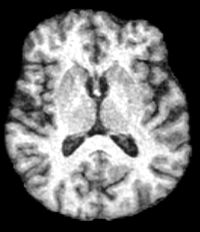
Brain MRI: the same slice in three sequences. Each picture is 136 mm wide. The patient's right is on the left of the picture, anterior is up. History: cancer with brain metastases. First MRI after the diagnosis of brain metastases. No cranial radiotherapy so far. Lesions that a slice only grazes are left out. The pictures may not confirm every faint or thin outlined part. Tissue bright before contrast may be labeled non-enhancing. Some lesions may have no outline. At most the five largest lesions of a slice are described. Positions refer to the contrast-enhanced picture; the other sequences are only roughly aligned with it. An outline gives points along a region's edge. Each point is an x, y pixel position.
Unenhanced T1-weighted image.
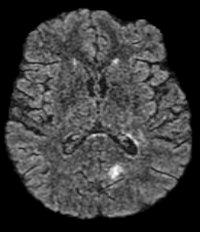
FLAIR image.
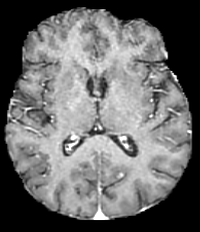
T1-weighted post-gadolinium image.
In the left parietal lobe there is an enhancing metastasis, 6 × 5 mm. T2/FLAIR-bright signal around it, in keeping with edema, spans 14 × 9 mm. Position: outline 119,172 123,172 123,178 118,179 116,176 119,174.